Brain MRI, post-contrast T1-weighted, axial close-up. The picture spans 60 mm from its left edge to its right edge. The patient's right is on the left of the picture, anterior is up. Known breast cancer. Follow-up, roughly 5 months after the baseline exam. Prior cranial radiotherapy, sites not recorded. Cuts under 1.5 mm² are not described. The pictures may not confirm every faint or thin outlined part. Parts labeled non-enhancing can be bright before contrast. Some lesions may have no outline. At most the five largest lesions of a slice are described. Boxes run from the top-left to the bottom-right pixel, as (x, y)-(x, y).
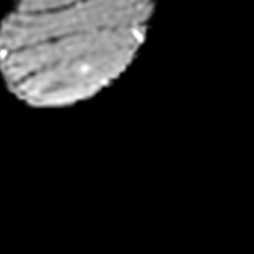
An enhancing lesion in the left cerebellar hemisphere measures 4 mm. Position: box (78, 64)-(91, 76).